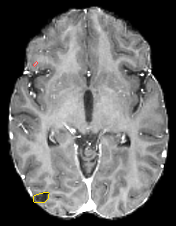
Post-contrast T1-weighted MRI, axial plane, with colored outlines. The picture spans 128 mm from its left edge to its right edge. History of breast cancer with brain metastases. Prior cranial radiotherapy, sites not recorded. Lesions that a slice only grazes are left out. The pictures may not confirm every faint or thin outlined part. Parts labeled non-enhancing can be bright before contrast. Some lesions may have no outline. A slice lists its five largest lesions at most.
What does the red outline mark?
A lesion, 3 mm, lies in the right frontal lobe. It barely stands out from the surrounding brain here.
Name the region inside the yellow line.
Postoperative cavity in the right occipital lobe, 12 × 8 mm.